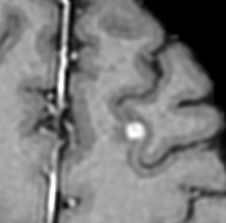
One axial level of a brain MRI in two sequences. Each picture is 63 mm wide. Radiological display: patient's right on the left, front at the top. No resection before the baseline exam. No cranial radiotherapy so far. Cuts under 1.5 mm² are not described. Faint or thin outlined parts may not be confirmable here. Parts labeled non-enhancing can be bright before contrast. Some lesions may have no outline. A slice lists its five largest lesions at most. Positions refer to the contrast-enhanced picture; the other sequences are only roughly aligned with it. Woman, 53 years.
Post-contrast T1-weighted image.
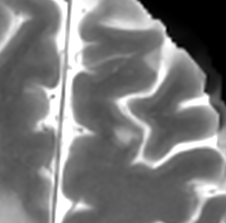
T2-weighted image.
- An enhancing lesion, 6 × 6 mm, lies in the left frontal lobe. T2/FLAIR-bright signal of 7 × 5 mm, in keeping with edema, is outlined beside it.